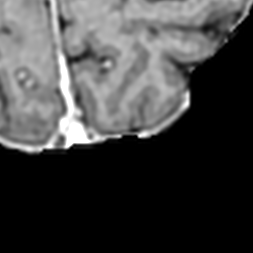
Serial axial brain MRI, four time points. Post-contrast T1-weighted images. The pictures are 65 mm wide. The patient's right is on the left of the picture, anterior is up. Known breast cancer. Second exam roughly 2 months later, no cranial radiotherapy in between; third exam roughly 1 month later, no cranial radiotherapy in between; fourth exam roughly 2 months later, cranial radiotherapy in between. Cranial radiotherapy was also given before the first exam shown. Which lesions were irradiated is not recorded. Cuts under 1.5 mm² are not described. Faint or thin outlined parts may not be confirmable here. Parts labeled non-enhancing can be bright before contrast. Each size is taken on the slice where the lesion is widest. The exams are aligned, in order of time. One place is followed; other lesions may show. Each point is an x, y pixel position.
First exam: no lesion outlined at this place.
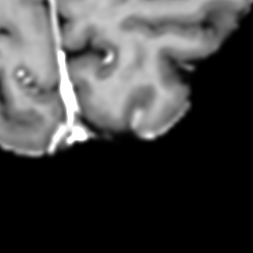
Second exam: 6 × 3 mm, 0.03 mL, (138, 117).
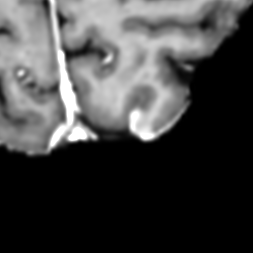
Third exam: 7 × 4 mm, 0.04 mL, (136, 114).
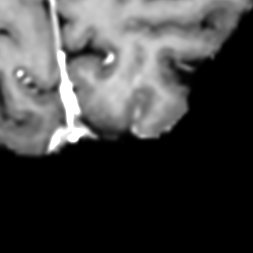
Fourth exam: no lesion outlined at this place.
Target: a metastasis in the left parietal lobe. On the second exam, it has newly appeared (6 mm). On the third exam, it shows no clear change in size (7 mm, previously 6 mm). On the fourth exam, it is no longer outlined (previously 7 mm).